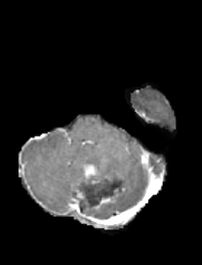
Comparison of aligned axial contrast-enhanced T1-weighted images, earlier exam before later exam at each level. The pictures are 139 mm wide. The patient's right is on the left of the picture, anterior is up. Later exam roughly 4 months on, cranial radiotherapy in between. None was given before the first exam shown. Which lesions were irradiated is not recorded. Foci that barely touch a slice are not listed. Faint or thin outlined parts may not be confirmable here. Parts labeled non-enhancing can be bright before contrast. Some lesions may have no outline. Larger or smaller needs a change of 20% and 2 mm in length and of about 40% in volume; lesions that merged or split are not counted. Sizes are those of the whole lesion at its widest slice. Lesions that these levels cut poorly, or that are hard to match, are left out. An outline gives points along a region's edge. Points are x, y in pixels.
Level 1, earlier: enhancement along the surgical cavity in the left medial cerebellum, 16 mm, parts at outline (85, 164) (95, 164) (97, 169) (99, 170) (99, 174) (96, 177) (91, 177) (90, 179) (86, 179) (84, 175) and outline (92, 180) (96, 180) (99, 183) (92, 184).
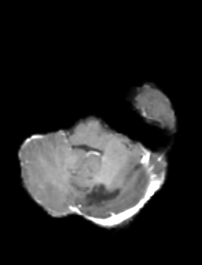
Level 1, later: the enhancing tissue at the cavity margin in the left medial cerebellum is no longer outlined (previously 16 mm).
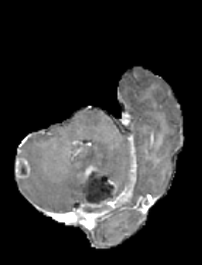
Level 2, earlier: lesion in the right cerebellar hemisphere, 17 mm, outline (15, 158) (25, 158) (31, 165) (31, 175) (27, 179) (15, 177); enhancing tissue at the cavity margin in the left medial cerebellum, 16 mm, outline (88, 166) (95, 166) (97, 167) (97, 171) (96, 172) (94, 171) (92, 176) (90, 176) (89, 179) (85, 180) (84, 172); enhancing tissue at the cavity margin in the left cerebellar hemisphere, 9 mm, outline (107, 180) (112, 180) (113, 181) (115, 181) (116, 187) (114, 187) (111, 183) (109, 183) (109, 182).
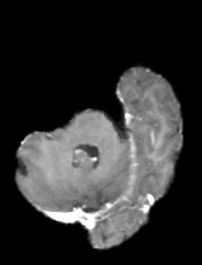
Level 2, later: the lesion in the right cerebellar hemisphere is replaced by an outlined resection cavity; the enhancement along the surgical cavity in the left medial cerebellum has no outline now; it measured 16 mm; the enhancing tissue at the cavity margin in the left cerebellar hemisphere is not outlined any more (9 mm before).
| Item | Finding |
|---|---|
| Changes | two no longer outlined, one replaced by a cavity |